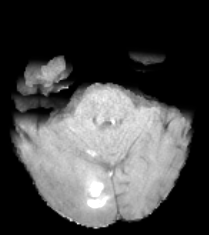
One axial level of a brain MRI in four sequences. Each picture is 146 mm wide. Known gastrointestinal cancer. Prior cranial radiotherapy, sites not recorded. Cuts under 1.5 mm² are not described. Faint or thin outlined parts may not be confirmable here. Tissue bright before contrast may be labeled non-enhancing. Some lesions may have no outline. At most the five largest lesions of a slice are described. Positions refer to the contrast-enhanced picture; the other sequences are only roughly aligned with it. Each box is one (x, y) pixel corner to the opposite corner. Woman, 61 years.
Pre-contrast T1-weighted image.
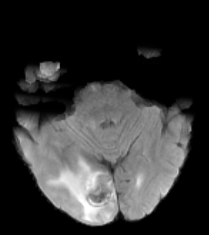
FLAIR image.
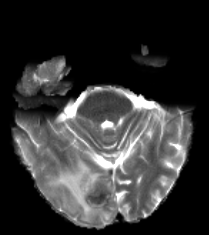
T2-weighted image.
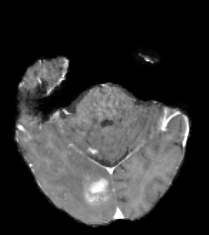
T1-weighted post-gadolinium image.
This slice shows two metastases. A lesion, 24 × 21 mm, lies in the right parieto-occipital region. It has a part labeled non-enhancing. Bright T2/FLAIR signal (edema or treatment change) of 53 × 39 mm surrounds it. Position: box (84, 176) to (110, 208). A metastatic lesion, 8 × 6 mm, lies near the tentorium on the right. It has a part labeled non-enhancing. There is no edema around it at this level. Position: box (87, 147) to (98, 157).